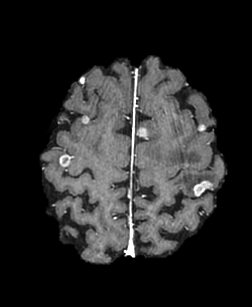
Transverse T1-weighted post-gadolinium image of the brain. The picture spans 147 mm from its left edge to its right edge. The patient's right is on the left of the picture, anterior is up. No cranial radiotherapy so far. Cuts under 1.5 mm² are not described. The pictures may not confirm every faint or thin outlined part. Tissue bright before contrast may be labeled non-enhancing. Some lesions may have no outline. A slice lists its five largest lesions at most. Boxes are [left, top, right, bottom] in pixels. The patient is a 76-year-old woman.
{"outlined lesions": 7, "lesion 1": "enhancing nodule in the right frontoparietal region, 8 × 8 mm, non-enhancing center; box [59, 154, 71, 167]", "lesion 2": "metastasis in the right frontal lobe, 6 × 5 mm; box [81, 115, 89, 125]", "lesion 3": "enhancing nodule in the paramedian frontal region, 8 × 7 mm; box [137, 127, 148, 138]", "lesion 4": "enhancing metastasis in the left frontoparietal region, 13 × 8 mm, non-enhancing center; box [193, 180, 213, 197]", "lesion 5": "enhancing lesion in the left frontal lobe, 6 × 4 mm; box [197, 124, 207, 131]"}